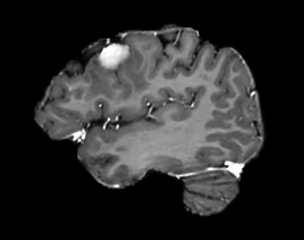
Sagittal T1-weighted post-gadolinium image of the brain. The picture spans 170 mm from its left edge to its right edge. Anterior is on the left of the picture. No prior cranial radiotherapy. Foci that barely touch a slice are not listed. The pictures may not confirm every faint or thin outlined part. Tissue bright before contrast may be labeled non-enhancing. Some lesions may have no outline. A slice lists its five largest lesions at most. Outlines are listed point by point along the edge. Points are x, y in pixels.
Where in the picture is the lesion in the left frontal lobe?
Outline 113,42 117,42 120,45 129,46 131,49 131,56 117,70 103,70 98,65 97,55 103,48.
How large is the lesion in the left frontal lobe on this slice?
About 20 × 14 mm.
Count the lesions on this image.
One: 20 × 14 mm in the left frontal lobe.